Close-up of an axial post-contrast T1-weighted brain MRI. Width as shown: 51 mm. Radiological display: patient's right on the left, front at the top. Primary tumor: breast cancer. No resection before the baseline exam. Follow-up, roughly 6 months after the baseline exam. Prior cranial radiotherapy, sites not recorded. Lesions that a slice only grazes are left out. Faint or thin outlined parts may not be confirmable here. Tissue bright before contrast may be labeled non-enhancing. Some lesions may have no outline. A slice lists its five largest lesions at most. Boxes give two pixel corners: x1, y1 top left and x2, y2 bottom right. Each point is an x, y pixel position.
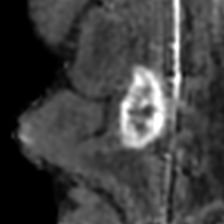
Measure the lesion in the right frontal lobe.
About 20 × 13 mm.
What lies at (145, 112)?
In the right frontal lobe there is an enhancing metastasis, 20 × 13 mm. Its center does not enhance.